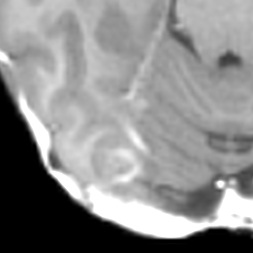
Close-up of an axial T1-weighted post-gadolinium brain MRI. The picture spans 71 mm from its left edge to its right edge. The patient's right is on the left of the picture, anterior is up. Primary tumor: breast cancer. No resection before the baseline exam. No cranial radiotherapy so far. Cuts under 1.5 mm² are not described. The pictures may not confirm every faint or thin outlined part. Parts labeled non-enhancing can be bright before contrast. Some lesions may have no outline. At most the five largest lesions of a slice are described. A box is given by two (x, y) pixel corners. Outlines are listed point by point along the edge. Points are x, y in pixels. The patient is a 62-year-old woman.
There is a lesion in the right temporo-occipital region, measuring 10 × 8 mm. Its enhancement is faint at this level. In the picture: outline (111, 146) (133, 149) (136, 164) (126, 172) (110, 171) (104, 165) (104, 150). A poorly enhancing lesion near the tentorium on the right measures 4 mm. Position: box (135, 99)-(147, 109).